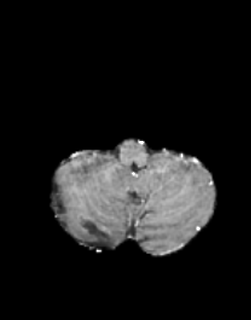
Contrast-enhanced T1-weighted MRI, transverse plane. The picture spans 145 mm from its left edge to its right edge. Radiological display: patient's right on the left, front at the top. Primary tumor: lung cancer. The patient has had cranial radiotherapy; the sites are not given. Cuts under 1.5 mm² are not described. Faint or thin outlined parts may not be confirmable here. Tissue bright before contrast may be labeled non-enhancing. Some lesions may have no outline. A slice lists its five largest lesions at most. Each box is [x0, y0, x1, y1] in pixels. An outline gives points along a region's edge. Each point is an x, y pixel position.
There is a surgical cavity in the right cerebellar hemisphere, 24 × 8 mm on this slice. Position: outline 80,217 84,219 91,219 92,222 98,224 105,231 109,231 110,238 112,239 112,242 106,242 104,240 103,242 98,239 97,236 90,235 88,231 85,230 78,221. There is enhancing tissue at the cavity margin over the right cerebellar hemisphere, measuring 22 mm from end to end in two parts. Its enhancement is faint at this level. In the picture: parts at outline 77,214 88,215 91,219 94,219 94,222 92,223 89,219 80,218 77,220 and outline 98,224 104,224 106,227 109,228 110,233 107,231 102,230. Enhancing tissue at the cavity margin, 5 × 3 mm, lies in the right cerebellar hemisphere. Its enhancement is faint at this level. Position: box [81, 227, 88, 233].